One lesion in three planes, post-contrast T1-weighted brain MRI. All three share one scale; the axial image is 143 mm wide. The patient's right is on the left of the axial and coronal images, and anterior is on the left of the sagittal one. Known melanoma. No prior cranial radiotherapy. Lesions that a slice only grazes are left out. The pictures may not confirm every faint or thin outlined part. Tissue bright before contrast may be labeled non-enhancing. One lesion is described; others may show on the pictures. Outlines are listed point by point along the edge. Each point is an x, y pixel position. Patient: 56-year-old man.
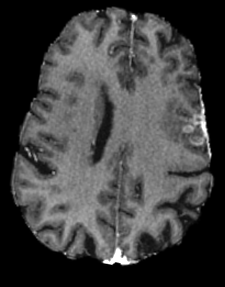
Axial: 22 mm long and up to 7 mm thick, outline 194,113 202,114 204,117 205,126 207,129 207,135 202,146 194,146 190,143 190,138 192,136 197,136 199,138 201,137 204,133 201,127 199,124 193,133 187,134 182,131 182,127 189,123.
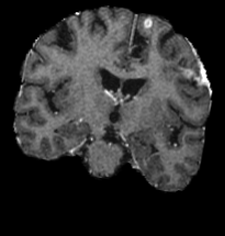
Coronal: 18 mm long and up to 7 mm thick, outline 199,61 202,62 208,81 202,86 198,86 198,83 192,78 189,80 182,74 183,68 193,68 196,74 199,77 201,75 200,68 198,66.
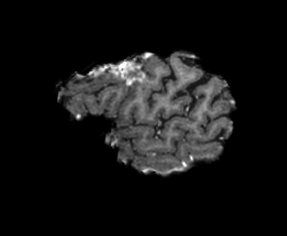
Sagittal: 22 mm long and up to 8 mm thick, outline 127,61 131,61 136,65 141,66 140,69 146,73 146,79 143,82 136,81 131,86 127,86 126,82 123,79 113,73 116,66, with a gap at outline 129,69 131,70 138,69 139,72 135,77 130,79 126,76.
{"lesion": "enhancement along the surgical cavity in the left frontal lobe", "size": "22 mm in the axial plane and 16 mm in height, 1.3 mL"}